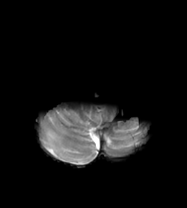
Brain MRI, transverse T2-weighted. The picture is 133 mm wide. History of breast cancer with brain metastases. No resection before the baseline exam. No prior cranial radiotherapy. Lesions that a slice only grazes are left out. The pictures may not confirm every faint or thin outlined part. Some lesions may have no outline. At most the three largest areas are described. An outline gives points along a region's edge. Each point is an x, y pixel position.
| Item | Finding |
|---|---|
| Edema 1 | 14 × 11 mm; outline (54, 123) (63, 127) (63, 133) (59, 137) (57, 136) (54, 140) (49, 140) (46, 137) (46, 127) (48, 127) |